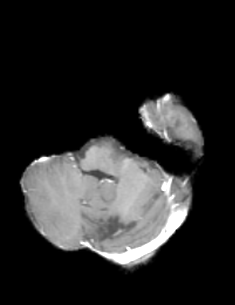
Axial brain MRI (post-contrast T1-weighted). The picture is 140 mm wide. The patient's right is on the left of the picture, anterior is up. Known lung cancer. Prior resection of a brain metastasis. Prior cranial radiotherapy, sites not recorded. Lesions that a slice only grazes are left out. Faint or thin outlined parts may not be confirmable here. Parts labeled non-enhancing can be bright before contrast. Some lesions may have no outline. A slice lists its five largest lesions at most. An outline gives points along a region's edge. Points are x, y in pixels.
- A resection cavity of 22 × 13 mm lies in the left cerebellar hemisphere. Position: outline 109,217 121,217 118,220 125,225 134,220 137,223 137,226 131,229 129,232 123,232 121,229 120,229 118,232 115,233 113,239 103,240 102,235 106,231 106,225 109,222.
- In the left cerebellar hemisphere there is enhancement along the surgical cavity, 6 × 3 mm. It is faint on this slice. In the picture: outline 119,228 122,229 122,232 119,232 115,236 115,232 117,232.